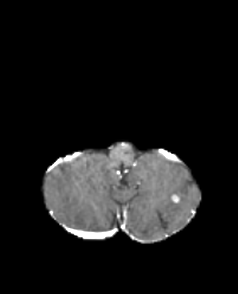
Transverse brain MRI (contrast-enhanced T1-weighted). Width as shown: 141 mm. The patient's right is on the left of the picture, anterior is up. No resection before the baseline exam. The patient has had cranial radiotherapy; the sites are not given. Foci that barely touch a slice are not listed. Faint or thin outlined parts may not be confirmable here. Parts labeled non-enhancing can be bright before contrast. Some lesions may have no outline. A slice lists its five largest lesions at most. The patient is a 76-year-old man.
Findings: There is an enhancing nodule in the left cerebellar hemisphere, measuring 7 × 5 mm.
Impression: Enhancing lesion in the left cerebellar hemisphere.